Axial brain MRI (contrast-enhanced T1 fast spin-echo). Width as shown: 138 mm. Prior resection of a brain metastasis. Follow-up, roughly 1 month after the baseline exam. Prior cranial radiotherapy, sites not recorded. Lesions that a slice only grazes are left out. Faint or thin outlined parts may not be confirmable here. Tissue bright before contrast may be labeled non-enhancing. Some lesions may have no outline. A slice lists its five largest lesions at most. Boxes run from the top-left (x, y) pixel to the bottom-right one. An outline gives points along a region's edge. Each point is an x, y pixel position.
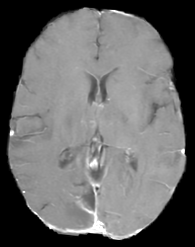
- A resection cavity of 17 × 12 mm lies in the right parieto-occipital region. Position: box (79, 188) to (96, 211).
- There is enhancement along the surgical cavity in the right parieto-occipital region, measuring 13 mm long and up to 4 mm thick. Position: outline 78,201 81,201 85,206 88,206 91,209 92,209 93,212 88,212 87,211 83,210 78,205.